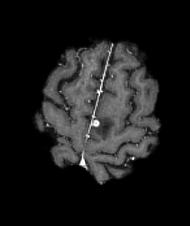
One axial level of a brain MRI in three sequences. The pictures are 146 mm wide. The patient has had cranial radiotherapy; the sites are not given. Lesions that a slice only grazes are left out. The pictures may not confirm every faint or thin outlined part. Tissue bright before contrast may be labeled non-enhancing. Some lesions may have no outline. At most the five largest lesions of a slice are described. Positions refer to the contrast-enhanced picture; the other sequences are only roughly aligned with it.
Post-contrast T1-weighted image.
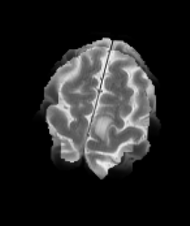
T2-weighted image.
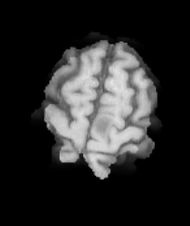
Pre-contrast T1-weighted image.
Findings: In the paramedian frontal region there is an enhancing nodule, 7 × 7 mm. It has a non-enhancing center. Bright T2/FLAIR signal (edema or treatment change) of 19 × 14 mm surrounds it.
Impression: Enhancing nodule in the paramedian frontal region.